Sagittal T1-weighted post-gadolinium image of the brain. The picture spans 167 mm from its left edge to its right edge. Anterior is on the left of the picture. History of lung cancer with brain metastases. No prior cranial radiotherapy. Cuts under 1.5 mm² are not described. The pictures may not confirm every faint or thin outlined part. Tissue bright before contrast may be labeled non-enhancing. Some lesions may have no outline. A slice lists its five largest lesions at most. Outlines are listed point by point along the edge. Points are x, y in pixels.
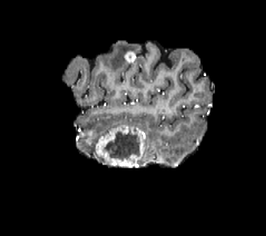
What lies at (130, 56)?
An enhancing metastasis, 9 × 8 mm, lies in the right frontoparietal region.
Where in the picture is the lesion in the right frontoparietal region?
Outline 129,50 134,51 137,55 134,64 127,64 124,59 126,51.
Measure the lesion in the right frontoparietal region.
About 9 × 8 mm.